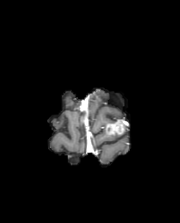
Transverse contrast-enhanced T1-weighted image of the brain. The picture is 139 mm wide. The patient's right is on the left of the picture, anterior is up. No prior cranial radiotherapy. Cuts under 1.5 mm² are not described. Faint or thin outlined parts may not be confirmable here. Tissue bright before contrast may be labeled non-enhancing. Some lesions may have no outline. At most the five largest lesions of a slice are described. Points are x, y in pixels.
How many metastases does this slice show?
One: 18 × 11 mm in the left frontoparietal region.
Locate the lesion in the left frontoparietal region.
(118, 128).
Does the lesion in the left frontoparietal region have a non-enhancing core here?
Yes, a non-enhancing core is outlined in it.